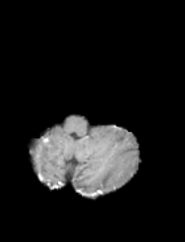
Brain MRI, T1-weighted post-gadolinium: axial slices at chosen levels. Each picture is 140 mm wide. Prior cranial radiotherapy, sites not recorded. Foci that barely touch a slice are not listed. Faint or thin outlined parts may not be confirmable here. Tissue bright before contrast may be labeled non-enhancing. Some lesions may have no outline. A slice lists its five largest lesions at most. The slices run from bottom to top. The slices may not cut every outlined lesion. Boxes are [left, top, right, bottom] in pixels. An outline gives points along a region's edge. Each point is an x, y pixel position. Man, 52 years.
Slice 1: No metastasis is outlined at this level.
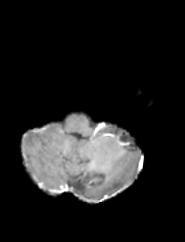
Slice 2: Enhancement along the surgical cavity in the left cerebellar hemisphere, 9 × 4 mm, outline 92,178 94,178 95,181 93,182 92,184 90,184 89,185 91,186 91,188 86,188 86,184 87,184 89,182 89,181 91,181 92,180; surgical cavity in the left cerebellar hemisphere, 8 × 3 mm.
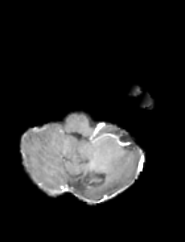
Slice 3: Enhancement along the surgical cavity in the left cerebellar hemisphere, 9 × 4 mm in two parts, parts at outline 87,186 89,186 90,187 91,188 87,188 and outline 92,178 94,178 95,181 93,182 92,184 90,184 89,181 90,181; enhancement along the surgical cavity in the left cerebellar hemisphere, 3 mm, box [98, 179, 101, 182]; surgical cavity in the left cerebellar hemisphere, 16 × 7 mm.
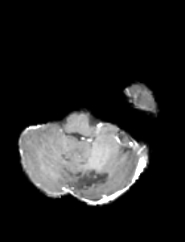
Slice 4: Enhancing tissue at the cavity margin in the left cerebellar hemisphere, 2 mm, box [92, 184, 95, 187]; surgical cavity in the left cerebellar hemisphere, 28 × 14 mm.
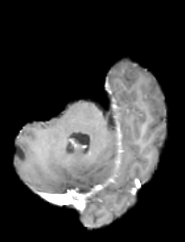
Slice 5: Surgical cavity in the right cerebellar hemisphere, 16 × 8 mm.
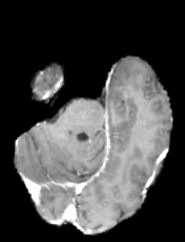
Slice 6: No metastasis recorded here.
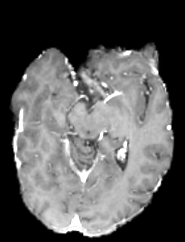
Slice 7: No lesion marked on this slice.
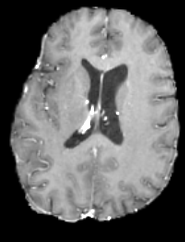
Slice 8: No metastasis recorded here.
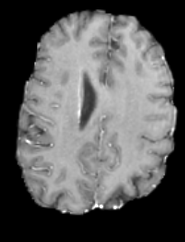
Slice 9: No metastasis recorded here.
Findings: Surgical cavity in the left cerebellar hemisphere, 28 × 14 mm, with 0.08 mL of enhancing tissue at its margin. Surgical cavity in the right cerebellar hemisphere, 16 × 8 mm, with no outlined tumor touching it.